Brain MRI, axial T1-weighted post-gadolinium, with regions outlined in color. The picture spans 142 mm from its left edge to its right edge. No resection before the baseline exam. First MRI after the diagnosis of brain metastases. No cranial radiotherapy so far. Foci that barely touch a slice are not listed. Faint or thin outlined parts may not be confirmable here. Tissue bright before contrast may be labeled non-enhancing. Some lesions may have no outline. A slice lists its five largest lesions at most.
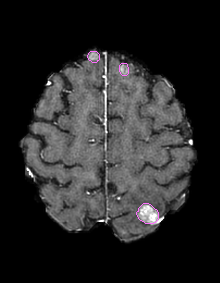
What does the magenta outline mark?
In the right frontal lobe there is an enhancing nodule, 8 × 7 mm. There is an enhancing metastasis in the left frontal lobe, measuring 8 × 6 mm. There is a metastasis in the left parietal lobe, measuring 14 × 12 mm.